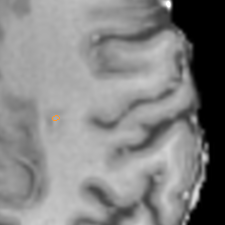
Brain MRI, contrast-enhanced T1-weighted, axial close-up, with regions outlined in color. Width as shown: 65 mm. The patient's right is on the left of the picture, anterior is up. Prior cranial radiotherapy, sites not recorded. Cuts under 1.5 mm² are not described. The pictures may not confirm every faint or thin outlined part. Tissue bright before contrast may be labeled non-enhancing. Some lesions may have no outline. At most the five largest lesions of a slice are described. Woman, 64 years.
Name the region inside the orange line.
A poorly enhancing lesion in the left frontoparietal region measures 2 mm.